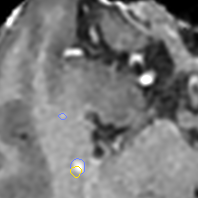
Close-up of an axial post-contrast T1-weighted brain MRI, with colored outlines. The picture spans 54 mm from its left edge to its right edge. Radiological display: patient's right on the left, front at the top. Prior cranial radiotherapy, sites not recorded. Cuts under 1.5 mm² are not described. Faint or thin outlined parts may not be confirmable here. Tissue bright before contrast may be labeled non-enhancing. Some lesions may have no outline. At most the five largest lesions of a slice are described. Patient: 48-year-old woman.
Blue: tumor; yellow: part labeled non-enhancing.
- In the right temporo-insular region there is a faint lesion, 2 mm.
- There is a metastatic lesion in the right cerebral hemisphere, measuring 5 × 4 mm. It has a part labeled non-enhancing.